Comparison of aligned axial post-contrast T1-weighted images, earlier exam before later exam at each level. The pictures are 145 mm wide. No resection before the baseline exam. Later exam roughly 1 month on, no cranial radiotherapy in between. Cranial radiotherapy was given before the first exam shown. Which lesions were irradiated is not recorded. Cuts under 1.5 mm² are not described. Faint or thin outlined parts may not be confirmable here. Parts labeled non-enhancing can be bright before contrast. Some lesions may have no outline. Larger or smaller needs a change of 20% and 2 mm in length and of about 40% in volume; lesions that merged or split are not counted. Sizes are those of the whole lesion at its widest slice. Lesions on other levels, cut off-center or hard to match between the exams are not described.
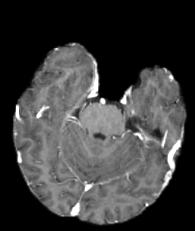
Level 1, earlier: lesion over the right temporal region, 20 mm, faint.
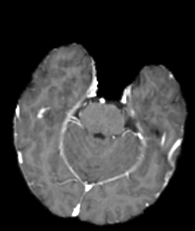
Level 1, later: the lesion over the right temporal region is larger: 27 mm, previously 20 mm.
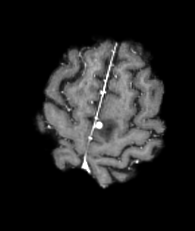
Level 2, earlier: lesion in the left frontal lobe, 7 mm.
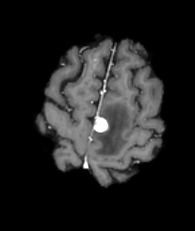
Level 2, later: the lesion in the left frontal lobe is larger: 14 mm, previously 7 mm (volume 0.11 to 0.86 mL).
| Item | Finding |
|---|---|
| Outlined metastases | 2 earlier, 2 later |
| Their volume | 0.40 to 1.4 mL |
| Changes | two larger |